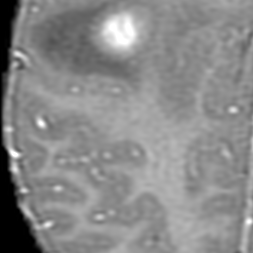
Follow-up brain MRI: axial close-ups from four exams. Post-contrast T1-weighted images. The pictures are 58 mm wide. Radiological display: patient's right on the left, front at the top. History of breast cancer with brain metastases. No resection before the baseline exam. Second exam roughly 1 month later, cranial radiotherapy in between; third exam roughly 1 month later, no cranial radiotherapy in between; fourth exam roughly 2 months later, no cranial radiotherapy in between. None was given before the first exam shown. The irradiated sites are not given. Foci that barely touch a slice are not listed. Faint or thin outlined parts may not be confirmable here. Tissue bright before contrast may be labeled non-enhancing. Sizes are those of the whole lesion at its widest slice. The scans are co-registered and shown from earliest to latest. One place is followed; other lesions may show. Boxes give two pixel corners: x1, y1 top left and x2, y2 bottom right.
First exam: no lesion outlined at this place.
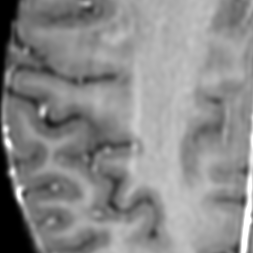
Second exam: no lesion outlined at this place.
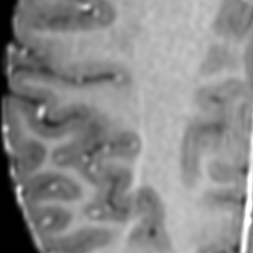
Third exam: no lesion outlined at this place.
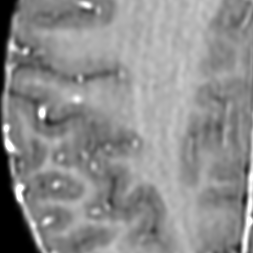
Fourth exam: 3 mm, 0.01 mL, box x1=73 y1=94 x2=85 y2=105.
Findings: The images follow a metastasis in the right frontoparietal region. On the second exam, it has no outline yet. On the third exam, it has no outline yet. On the fourth exam, it is new, measuring 3 mm.
Impression: New lesion in the right frontoparietal region.